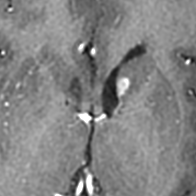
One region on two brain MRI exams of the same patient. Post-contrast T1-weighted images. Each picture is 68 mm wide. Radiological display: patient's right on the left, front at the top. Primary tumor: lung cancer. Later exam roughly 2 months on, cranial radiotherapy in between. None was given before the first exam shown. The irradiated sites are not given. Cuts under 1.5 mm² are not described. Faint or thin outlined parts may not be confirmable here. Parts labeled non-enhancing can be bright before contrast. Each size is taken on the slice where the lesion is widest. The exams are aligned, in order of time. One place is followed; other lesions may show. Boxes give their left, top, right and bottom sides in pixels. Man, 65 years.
First exam: 8 × 6 mm, 0.12 mL, box left=116, top=76, right=131, bottom=97.
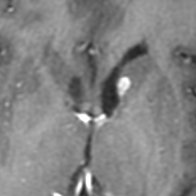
Second exam: 8 × 5 mm, 0.11 mL, box left=116, top=76, right=133, bottom=96.
The images follow a metastasis in the left deep gray matter. On the second exam, it measures about the same, 8 mm.